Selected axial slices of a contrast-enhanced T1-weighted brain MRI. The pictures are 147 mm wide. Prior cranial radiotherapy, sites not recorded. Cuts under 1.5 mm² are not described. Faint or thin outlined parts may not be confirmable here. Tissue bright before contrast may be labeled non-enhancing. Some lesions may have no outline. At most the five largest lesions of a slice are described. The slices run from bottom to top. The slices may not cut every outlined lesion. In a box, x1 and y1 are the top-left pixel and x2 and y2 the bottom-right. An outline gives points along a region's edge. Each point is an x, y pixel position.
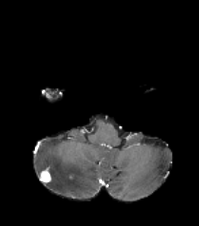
Slice 1: Enhancing metastasis in the right cerebellar hemisphere, 13 × 9 mm, outline 50,166 49,170 51,173 51,181 49,183 43,183 41,181 41,173 46,167; poorly enhancing lesion in the right cerebellar hemisphere, 4 mm, box x1=69 y1=174 x2=73 y2=180.
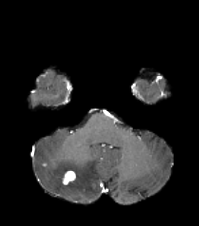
Slice 2: Metastasis in the right cerebellar hemisphere, 4 mm, box x1=42 y1=163 x2=48 y2=167; metastasis in the right cerebellar hemisphere, 13 × 10 mm, outline 69,170 74,171 76,173 76,180 72,183 69,183 66,186 62,183 62,178 64,176 64,174; faint lesion in the right cerebellar hemisphere, 11 × 5 mm in two parts, parts at outline 83,189 85,189 86,192 83,192 and outline 93,183 96,183 95,189 92,189 92,187 90,186; lesion in the left cerebellar hemisphere, 3 mm, box x1=149 y1=155 x2=152 y2=158.
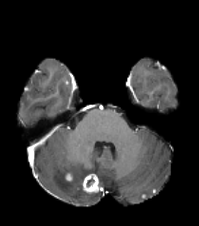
Slice 3: Enhancing metastasis in the right temporal lobe, 3 mm, box x1=65 y1=81 x2=69 y2=85; metastasis in the right cerebellar hemisphere, 5 × 4 mm, outline 67,174 70,174 71,176 71,180 70,181 68,181 66,178; metastatic lesion in the right cerebellar hemisphere, 16 × 16 mm, outline 93,173 98,175 100,189 99,193 89,194 83,191 83,182 86,175; enhancing nodule in the left cerebellar hemisphere, 2 mm, box x1=143 y1=194 x2=145 y2=197; enhancing lesion in the left cerebellar hemisphere, 3 mm, box x1=153 y1=189 x2=156 y2=193.
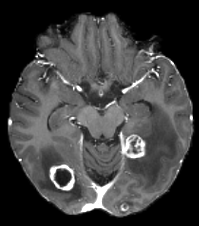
Slice 4: Centrally non-enhancing metastasis in the right temporo-occipital region, 23 × 18 mm, outline 60,164 67,164 74,171 74,187 71,190 57,189 48,176 52,166; enhancing nodule near the tentorium on the left, 8 × 6 mm, outline 125,202 128,205 128,210 126,212 121,211 121,205; metastatic lesion near the tentorium on the left, 20 × 18 mm, outline 130,135 138,135 146,142 145,157 130,159 124,155 124,145; poorly enhancing lesion in the left temporal lobe, 2 mm, box x1=138 y1=124 x2=141 y2=126.
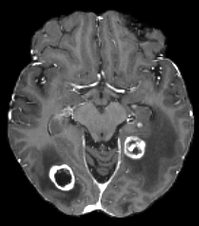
Slice 5: Lesion in the right frontal lobe, 2 mm, box x1=45 y1=35 x2=47 y2=37; centrally non-enhancing metastasis in the right temporo-occipital region, 23 × 18 mm, outline 61,164 67,164 74,174 74,187 67,192 57,189 48,177 52,166; metastatic lesion near the tentorium on the left, 19 × 18 mm, outline 128,136 138,136 146,142 142,158 131,159 124,155 123,144; enhancing nodule in the left temporal lobe, 5 × 4 mm, outline 137,123 143,123 143,127 137,127.
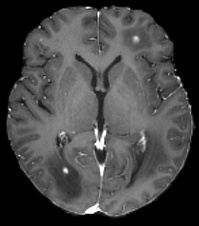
Slice 6: Metastasis in the right parieto-occipital region, 7 × 6 mm, outline 62,167 67,167 69,170 69,174 66,174 64,176 64,174 62,173; metastatic lesion in the left frontal lobe, 8 × 7 mm, outline 133,35 138,35 138,36 140,37 140,43 137,44 133,43 133,41 131,40 131,37 132,37.
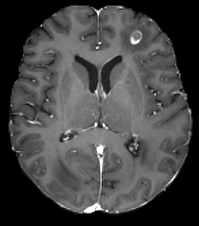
Slice 7: Lesion in the left frontal lobe, 2 mm, box x1=124 y1=45 x2=126 y2=47; enhancing lesion in the left frontal lobe, 12 × 10 mm, outline 134,30 139,30 142,32 143,33 143,39 137,45 131,45 130,44 130,34.
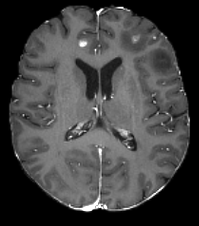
Slice 8: Enhancing metastasis in the right frontal lobe, 8 × 6 mm, outline 80,40 88,41 87,46 80,48 79,47 79,41; metastasis in the left frontal lobe, 9 × 6 mm, outline 136,34 140,34 140,40 136,44 133,44 133,42 131,41 131,37; enhancing nodule in the left frontal lobe, 4 mm, box x1=153 y1=35 x2=156 y2=40.
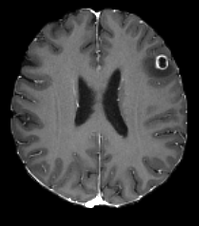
Slice 9: Metastatic lesion in the left frontal lobe, 13 × 12 mm, outline 159,54 165,54 168,57 168,69 155,69 156,56.
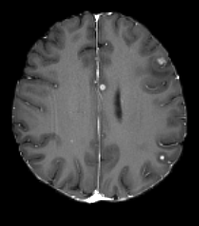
Slice 10: Poorly enhancing lesion in the right parietal lobe, 3 mm, box x1=70 y1=139 x2=73 y2=143; enhancing lesion near the midline, 6 × 6 mm, outline 103,83 106,85 105,91 99,89 99,85; enhancing metastasis in the left frontal lobe, 5 mm, box x1=158 y1=59 x2=164 y2=64; enhancing nodule in the left parietal lobe, 5 × 4 mm, outline 160,155 164,155 164,161 160,159.
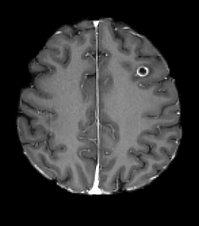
Slice 11: Enhancing metastasis in the left frontal lobe, 12 × 9 mm, outline 139,66 146,66 149,68 149,73 143,78 139,76 134,76 134,73 137,72 137,68.
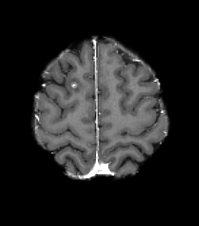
Slice 12: Metastasis in the right frontal lobe, 6 × 5 mm, outline 71,82 76,82 78,84 77,88 71,88 70,87.
Outlined metastases on these slices: 24. The largest by volume, 23 × 18 mm, is in the right temporo-occipital region.